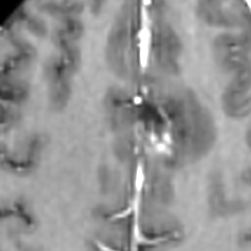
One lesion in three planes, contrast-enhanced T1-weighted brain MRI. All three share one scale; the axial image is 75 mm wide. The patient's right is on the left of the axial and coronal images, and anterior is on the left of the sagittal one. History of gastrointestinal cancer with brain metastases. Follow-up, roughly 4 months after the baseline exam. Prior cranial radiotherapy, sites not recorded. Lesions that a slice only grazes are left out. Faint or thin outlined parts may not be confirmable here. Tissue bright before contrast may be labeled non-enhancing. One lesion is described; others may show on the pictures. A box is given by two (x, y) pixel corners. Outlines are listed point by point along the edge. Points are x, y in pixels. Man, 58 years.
Axial: 15 × 10 mm, box (144, 108)-(175, 156).
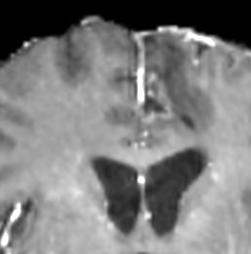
Coronal: 11 mm long and up to 3 mm thick, faint, outline (160, 88) (163, 89) (164, 94) (168, 96) (171, 103) (171, 110) (175, 113) (175, 116) (167, 119) (146, 121) (147, 115) (152, 112) (158, 112) (160, 114) (163, 112) (163, 104) (158, 97).
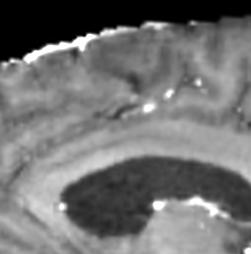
Sagittal: 14 mm long and up to 5 mm thick, faint, box (108, 88)-(156, 118).
{"lesion": "enhancement along the surgical cavity in the left cerebral hemisphere", "size": "15 mm in the axial plane and 10 mm in height, 0.32 mL"}